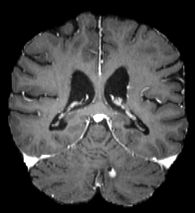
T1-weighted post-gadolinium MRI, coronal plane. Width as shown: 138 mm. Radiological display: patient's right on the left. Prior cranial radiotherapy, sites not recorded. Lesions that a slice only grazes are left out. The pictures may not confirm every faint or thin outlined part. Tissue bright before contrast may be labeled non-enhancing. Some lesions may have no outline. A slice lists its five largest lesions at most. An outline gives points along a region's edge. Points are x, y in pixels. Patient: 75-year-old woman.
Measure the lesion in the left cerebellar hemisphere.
About 10 × 6 mm.
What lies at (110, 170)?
In the left cerebellar hemisphere there is a metastasis, 10 × 6 mm. A non-enhancing core lies within it.